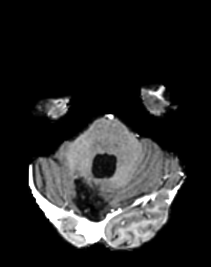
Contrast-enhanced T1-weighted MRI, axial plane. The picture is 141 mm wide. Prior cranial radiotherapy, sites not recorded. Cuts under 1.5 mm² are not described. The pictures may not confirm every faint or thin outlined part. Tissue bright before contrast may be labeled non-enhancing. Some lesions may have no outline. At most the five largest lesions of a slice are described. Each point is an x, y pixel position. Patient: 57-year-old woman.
A resection cavity of 35 × 24 mm lies in the right posterior fossa. Position: parts at (92, 210) and (136, 197).